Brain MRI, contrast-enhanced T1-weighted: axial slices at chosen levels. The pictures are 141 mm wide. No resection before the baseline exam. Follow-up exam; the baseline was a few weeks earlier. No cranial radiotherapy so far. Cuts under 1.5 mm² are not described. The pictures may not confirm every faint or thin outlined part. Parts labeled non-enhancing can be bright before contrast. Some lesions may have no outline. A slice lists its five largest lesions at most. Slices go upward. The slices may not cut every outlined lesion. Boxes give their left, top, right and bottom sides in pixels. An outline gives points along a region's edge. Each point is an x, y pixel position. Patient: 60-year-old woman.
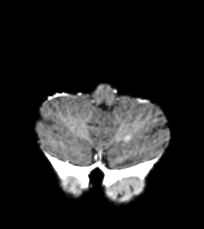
Slice 1: Enhancing lesion in the left cerebellar hemisphere, 7 × 5 mm.
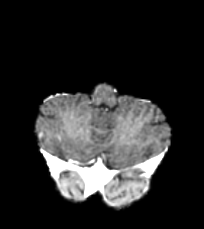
Slice 2: Enhancing nodule in the right cerebellar hemisphere, 6 × 4 mm.
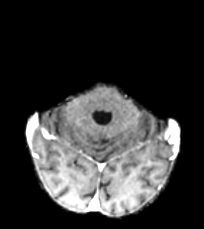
Slice 3: No metastasis recorded here.
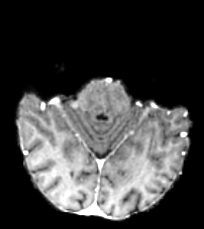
Slice 4: Enhancing nodule in the right cerebellar hemisphere, 5 × 5 mm.
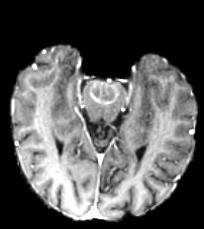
Slice 5: Ring-enhancing metastasis in the brainstem, 20 × 16 mm.
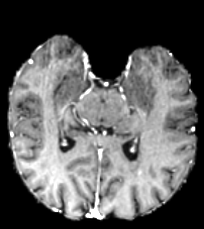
Slice 6: Lesion in the brainstem, 3 mm, box left=104, top=92, right=107, bottom=95; enhancing lesion in the left parietal lobe, 4 mm.
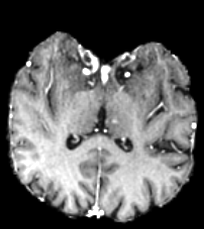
Slice 7: Sheet-like enhancing lesion over the paramedian frontal region, 14 × 8 mm; enhancing lesion in the left deep gray matter, 6 × 6 mm.
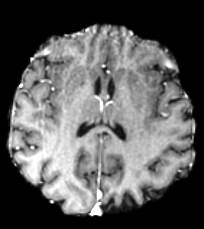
Slice 8: No metastasis recorded here.
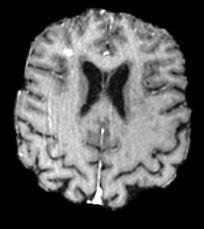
Slice 9: Enhancing metastasis in the right frontal lobe, 8 × 7 mm.
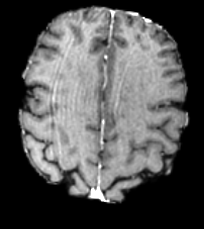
Slice 10: No metastasis is outlined at this level.
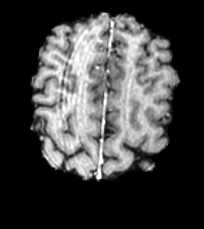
Slice 11: No lesion marked on this slice.
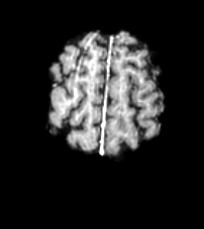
Slice 12: No metastasis recorded here.
- The exam shows eight outlined metastases, 3.6 mL in all.
- The largest by volume lies in the brainstem and measures 20 × 16 mm.
- Supratentorial: four; infratentorial: four.